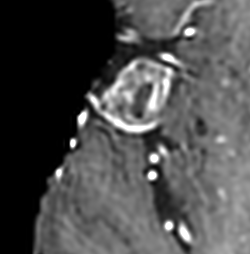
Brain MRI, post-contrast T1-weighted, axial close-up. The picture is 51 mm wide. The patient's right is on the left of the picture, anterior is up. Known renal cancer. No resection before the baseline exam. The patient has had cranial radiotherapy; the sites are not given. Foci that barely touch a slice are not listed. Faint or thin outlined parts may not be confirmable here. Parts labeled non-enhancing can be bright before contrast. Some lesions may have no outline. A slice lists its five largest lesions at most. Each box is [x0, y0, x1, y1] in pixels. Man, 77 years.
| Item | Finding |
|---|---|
| Lesion 1 | metastasis in the right frontotemporal region, 17 × 14 mm, non-enhancing center; box [102, 57, 170, 136] |